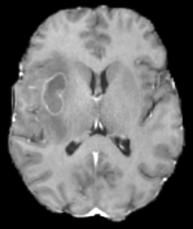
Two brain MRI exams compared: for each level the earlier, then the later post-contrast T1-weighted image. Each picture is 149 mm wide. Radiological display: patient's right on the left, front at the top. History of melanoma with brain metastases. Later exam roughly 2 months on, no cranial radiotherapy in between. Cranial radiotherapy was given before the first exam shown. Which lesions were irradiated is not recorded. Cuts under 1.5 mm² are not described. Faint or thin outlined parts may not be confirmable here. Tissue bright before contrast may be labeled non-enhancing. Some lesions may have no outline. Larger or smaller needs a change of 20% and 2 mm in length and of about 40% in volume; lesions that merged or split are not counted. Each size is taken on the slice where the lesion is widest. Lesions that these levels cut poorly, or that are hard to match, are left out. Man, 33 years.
Level 1, earlier: lesion in the right cerebral hemisphere, 35 mm, faint.
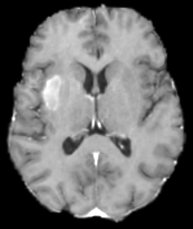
Level 1, later: the lesion in the right cerebral hemisphere measures 29 mm against 35 mm before (volume 9.9 to 5.0 mL).
Outlined metastases on the whole exam: one earlier, one now. Their volume is 5.0 mL, previously 9.9 mL.